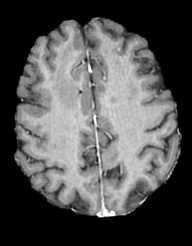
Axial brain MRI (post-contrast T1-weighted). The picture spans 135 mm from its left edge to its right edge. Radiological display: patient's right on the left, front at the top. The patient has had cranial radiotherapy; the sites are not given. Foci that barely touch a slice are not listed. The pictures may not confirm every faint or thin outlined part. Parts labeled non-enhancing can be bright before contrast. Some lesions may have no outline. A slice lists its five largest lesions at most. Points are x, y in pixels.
A lesion in the left frontal lobe measures 2 mm. It barely stands out from the surrounding brain here. Position: (118, 49).